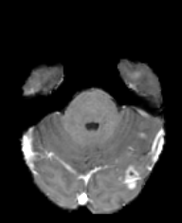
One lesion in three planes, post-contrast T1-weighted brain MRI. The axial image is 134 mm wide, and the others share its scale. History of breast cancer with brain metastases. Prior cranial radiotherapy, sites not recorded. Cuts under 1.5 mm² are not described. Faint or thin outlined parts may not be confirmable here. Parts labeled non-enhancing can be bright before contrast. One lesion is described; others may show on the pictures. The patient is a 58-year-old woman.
Axial: 22 × 17 mm in two parts.
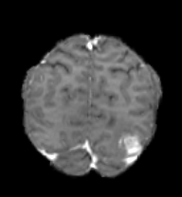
Coronal: 20 × 18 mm in two parts.
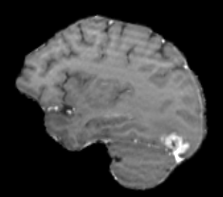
Sagittal: 24 × 15 mm.
Findings: There is a metastasis near the tentorium on the left. Overall size: 22 × 17 mm axially, 18 mm craniocaudally; volume 2.1 mL. The part labeled non-enhancing makes up 27% of its volume.